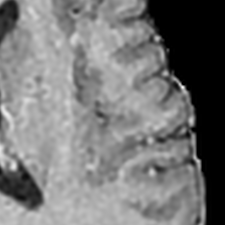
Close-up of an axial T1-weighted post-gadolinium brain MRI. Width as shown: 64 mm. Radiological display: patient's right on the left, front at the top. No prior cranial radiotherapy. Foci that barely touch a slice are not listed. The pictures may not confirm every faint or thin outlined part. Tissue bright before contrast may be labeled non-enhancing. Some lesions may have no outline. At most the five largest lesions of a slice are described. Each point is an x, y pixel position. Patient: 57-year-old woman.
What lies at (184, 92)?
Over the left frontoparietal region there is a plaque-like enhancing deposit, 20 mm from end to end in three parts.